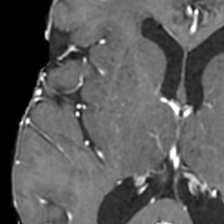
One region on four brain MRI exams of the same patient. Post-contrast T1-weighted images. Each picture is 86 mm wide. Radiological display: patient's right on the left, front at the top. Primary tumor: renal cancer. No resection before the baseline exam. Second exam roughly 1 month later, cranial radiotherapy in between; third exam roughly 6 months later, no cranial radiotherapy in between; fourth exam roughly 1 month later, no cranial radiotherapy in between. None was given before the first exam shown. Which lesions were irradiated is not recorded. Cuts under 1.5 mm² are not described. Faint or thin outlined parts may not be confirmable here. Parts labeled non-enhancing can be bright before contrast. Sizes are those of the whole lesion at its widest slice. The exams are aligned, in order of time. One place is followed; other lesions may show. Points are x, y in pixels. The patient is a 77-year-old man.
First exam: no lesion outlined at this place.
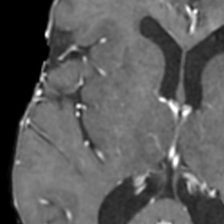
Second exam: no lesion outlined at this place.
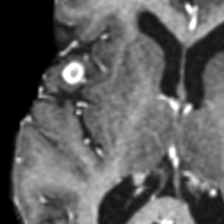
Third exam: 11 × 10 mm, 0.49 mL, (72, 73).
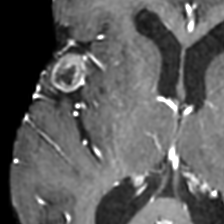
Fourth exam: 17 × 14 mm, 1.2 mL, (67, 74).
Target: a metastasis in the right frontotemporal region. On the second exam, it has no outline yet. On the third exam, it has newly appeared (11 mm). On the fourth exam, it increased from 11 to 17 mm.